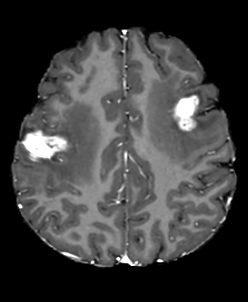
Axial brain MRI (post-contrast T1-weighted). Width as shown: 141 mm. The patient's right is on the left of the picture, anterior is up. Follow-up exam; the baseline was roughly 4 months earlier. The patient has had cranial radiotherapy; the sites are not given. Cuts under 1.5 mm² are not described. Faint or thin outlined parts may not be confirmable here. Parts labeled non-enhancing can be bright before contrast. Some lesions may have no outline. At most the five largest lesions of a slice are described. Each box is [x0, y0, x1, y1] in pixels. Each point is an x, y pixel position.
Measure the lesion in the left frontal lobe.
About 22 × 16 mm.
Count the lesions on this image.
Two: 27 × 19 mm in the right frontoparietal region and 22 × 16 mm in the left frontal lobe.